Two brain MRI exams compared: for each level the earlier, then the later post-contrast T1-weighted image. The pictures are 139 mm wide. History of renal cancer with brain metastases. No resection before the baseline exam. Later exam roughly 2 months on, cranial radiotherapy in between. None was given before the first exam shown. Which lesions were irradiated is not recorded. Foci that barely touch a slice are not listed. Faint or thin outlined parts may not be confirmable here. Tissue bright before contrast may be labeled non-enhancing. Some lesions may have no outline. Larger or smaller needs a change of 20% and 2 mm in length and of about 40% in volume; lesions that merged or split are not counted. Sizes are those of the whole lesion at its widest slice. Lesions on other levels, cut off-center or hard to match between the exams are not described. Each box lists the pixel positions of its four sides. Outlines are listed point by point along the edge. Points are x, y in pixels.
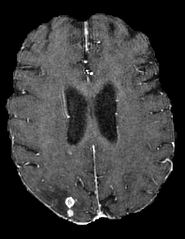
Level 1, earlier: lesion in the right parieto-occipital region, 16 mm, outline (68, 196) (72, 196) (75, 199) (75, 205) (72, 209) (74, 215) (72, 217) (69, 217) (66, 214) (68, 208) (65, 205) (65, 198) (67, 198); lesion in the right parietal lobe, 4 mm, faint, box left=67, top=150, right=73, bottom=155.
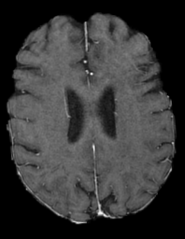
Level 1, later: the lesion in the right parieto-occipital region has no outline now; it measured 16 mm; the lesion in the right parietal lobe has no outline now; it measured 4 mm.
{"outlined metastases": "2 earlier, 0 later", "their volume": "0.56 to 0 mL", "changes": "two no longer outlined"}